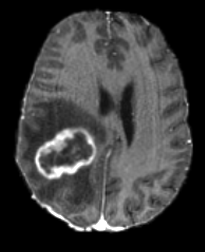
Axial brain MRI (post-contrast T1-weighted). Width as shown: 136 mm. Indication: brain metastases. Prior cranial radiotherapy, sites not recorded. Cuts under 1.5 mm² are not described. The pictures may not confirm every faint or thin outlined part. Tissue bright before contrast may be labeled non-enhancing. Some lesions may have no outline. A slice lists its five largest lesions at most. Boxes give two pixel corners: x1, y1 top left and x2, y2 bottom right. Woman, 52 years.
{"lesion 1": "ring-enhancing metastasis in the right cerebral hemisphere, 44 × 30 mm, rim-enhancing; box x1=35 y1=128 x2=96 y2=180"}